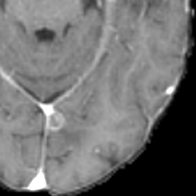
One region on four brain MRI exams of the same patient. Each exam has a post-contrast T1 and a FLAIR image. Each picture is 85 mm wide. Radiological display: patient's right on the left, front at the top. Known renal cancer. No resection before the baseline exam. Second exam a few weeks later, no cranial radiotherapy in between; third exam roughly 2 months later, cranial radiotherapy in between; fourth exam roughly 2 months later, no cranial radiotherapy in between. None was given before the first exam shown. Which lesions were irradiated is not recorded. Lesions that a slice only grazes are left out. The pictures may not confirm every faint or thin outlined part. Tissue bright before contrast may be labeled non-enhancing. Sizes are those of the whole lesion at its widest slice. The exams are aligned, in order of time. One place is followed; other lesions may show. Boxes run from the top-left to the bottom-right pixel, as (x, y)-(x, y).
First exam: 10 × 9 mm, 0.37 mL, box (46, 111)-(68, 131).
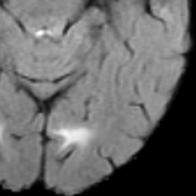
First exam, FLAIR: edema 19 × 11 mm at this level, 2.3 mL in all.
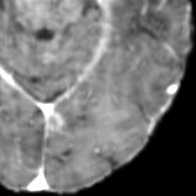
Second exam: 11 × 9 mm, 0.35 mL, box (46, 111)-(65, 133).
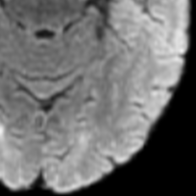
Second exam, FLAIR image.
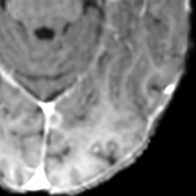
Third exam: 9 × 8 mm, 0.23 mL, box (48, 111)-(63, 129).
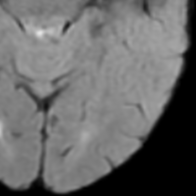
Third exam, FLAIR: no edema outlined at this level.
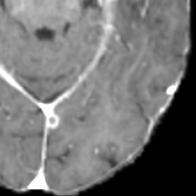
Fourth exam: 8 × 8 mm, 0.18 mL, box (46, 113)-(61, 129).
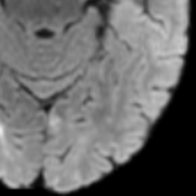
Fourth exam, FLAIR: no edema outlined at this level.
The images follow a lesion near the tentorium on the left. On the second exam, it is about the same size (10 and 11 mm). On the third exam, it measures 9 mm against 11 mm before (volume 0.35 to 0.23 mL). On the fourth exam, it measures 8 mm against 9 mm before (volume 0.23 to 0.18 mL). Over the same time the edema decreased from 2.3 to 0.08 mL.